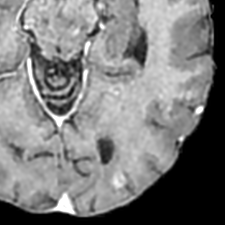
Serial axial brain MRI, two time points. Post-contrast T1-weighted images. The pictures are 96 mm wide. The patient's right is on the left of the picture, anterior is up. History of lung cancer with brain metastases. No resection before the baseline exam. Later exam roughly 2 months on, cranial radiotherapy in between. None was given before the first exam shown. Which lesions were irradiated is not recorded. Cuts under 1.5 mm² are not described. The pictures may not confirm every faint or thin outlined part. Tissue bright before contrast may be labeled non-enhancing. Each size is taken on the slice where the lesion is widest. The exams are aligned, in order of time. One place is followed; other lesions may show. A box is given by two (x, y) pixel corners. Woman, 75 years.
First exam: 9 × 8 mm, 0.16 mL, box (110, 171)-(126, 189).
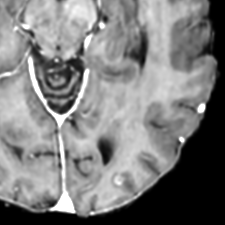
Second exam: 5 × 5 mm, 0.05 mL, faint, box (113, 176)-(125, 186).
- A metastasis in the left occipital lobe is followed.
- On the second exam, it is smaller: 5 mm, previously 9 mm.